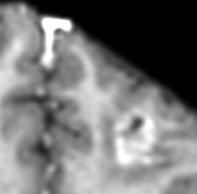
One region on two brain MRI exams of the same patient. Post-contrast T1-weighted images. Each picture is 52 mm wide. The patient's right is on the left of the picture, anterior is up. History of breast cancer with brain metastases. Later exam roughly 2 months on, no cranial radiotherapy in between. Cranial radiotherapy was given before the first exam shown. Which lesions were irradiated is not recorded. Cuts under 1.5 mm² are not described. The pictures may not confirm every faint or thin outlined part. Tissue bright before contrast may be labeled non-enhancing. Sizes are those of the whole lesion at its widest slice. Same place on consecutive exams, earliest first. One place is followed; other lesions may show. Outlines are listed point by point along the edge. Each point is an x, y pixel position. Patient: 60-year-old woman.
First exam: 16 × 12 mm, 0.40 mL, outline 140,112 156,123 151,132 154,137 151,154 156,157 156,163 122,164 116,160 113,146 116,122 131,119 132,131 135,134 142,125 142,114.
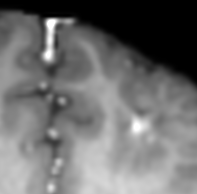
Second exam: 11 × 6 mm, 0.20 mL, outline 134,112 151,123 151,142 147,144 143,134 142,141 134,143 127,134 126,119.
Findings: The images follow enhancing tissue at the cavity margin in the left frontal lobe. On the second exam, it is smaller: 11 mm, previously 16 mm.
Impression: Smaller lesion in the left frontal lobe.